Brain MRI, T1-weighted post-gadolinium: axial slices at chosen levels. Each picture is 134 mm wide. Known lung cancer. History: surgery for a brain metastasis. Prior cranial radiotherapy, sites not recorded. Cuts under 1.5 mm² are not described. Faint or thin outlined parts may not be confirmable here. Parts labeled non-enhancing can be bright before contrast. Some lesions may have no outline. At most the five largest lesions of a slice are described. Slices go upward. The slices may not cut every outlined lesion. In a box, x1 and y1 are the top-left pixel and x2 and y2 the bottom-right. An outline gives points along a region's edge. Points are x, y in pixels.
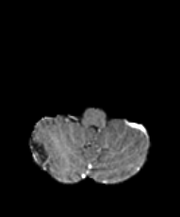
Slice 1: No metastasis is outlined at this level.
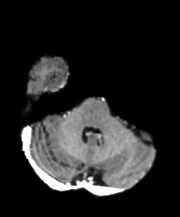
Slice 2: No lesion marked on this slice.
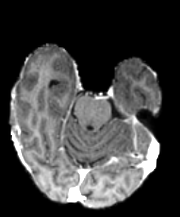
Slice 3: No metastasis is outlined at this level.
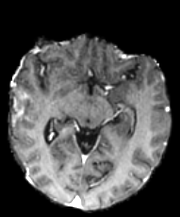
Slice 4: Enhancing tissue at the cavity margin in the right frontotemporal region, 8 × 7 mm; poorly enhancing lesion in the left temporal lobe, 4 mm, box x1=147 y1=132 x2=151 y2=136; surgical cavity in the right temporoparietal region, 32 × 18 mm.
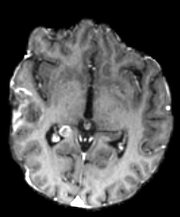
Slice 5: Enhancing tissue at the cavity margin in the right temporal lobe, 16 × 8 mm; enhancing tissue at the cavity margin in the right frontotemporal region, 16 mm long and up to 3 mm thick; enhancing metastasis in the right cerebral hemisphere, 10 × 10 mm; surgical cavity in the right temporoparietal region, 36 × 27 mm.
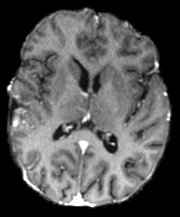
Slice 6: Enhancing tissue at the cavity margin in the right temporoparietal region, 15 × 7 mm in two parts; surgical cavity in the right temporoparietal region, 19 × 11 mm.
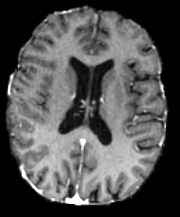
Slice 7: No metastasis recorded here.
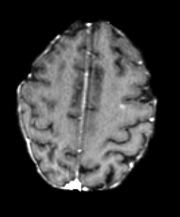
Slice 8: Enhancing lesion in the left frontal lobe, 4 mm.
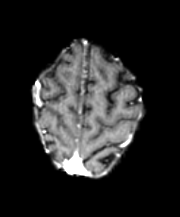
Slice 9: No lesion marked on this slice.
{"metastases": "3, total 0.49 mL", "largest by volume": "10 × 10 mm in the right cerebral hemisphere", "cavity": "in the right temporoparietal region, 36 × 27 mm, with 1.4 mL of enhancing tissue at its margin"}